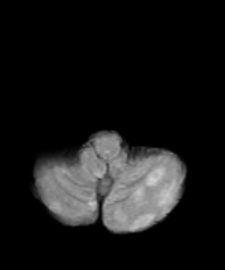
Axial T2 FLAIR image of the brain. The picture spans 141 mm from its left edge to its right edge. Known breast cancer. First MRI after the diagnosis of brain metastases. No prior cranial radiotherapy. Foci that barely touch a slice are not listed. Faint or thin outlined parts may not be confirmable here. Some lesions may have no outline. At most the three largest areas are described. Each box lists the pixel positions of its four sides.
Findings: Bright signal of 31 × 28 mm, in keeping with edema, joins three lesions; the largest, 17 × 8 mm, lies in the left cerebellar hemisphere. Extent of the bright signal: box left=134, top=167, right=176, bottom=215. Bright signal of 12 × 9 mm, in keeping with edema, borders a 13 × 7 mm lesion in the left cerebellar hemisphere. Extent of the bright signal: box left=115, top=206, right=128, bottom=223. A further patch of bright signal, 10 × 9 mm, borders the same lesion. Extent of the bright signal: box left=128, top=217, right=142, bottom=232.
Impression: Perilesional edema.